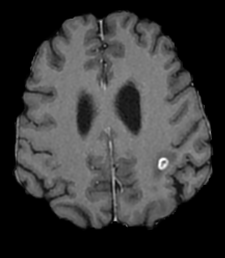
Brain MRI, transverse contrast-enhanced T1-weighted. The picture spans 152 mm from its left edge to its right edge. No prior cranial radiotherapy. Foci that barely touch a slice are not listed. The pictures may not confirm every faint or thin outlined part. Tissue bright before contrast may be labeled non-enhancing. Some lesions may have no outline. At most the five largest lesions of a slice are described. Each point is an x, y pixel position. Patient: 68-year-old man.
There is an enhancing nodule in the left frontoparietal region, measuring 10 × 8 mm. It has a non-enhancing center. Position: (163, 162).